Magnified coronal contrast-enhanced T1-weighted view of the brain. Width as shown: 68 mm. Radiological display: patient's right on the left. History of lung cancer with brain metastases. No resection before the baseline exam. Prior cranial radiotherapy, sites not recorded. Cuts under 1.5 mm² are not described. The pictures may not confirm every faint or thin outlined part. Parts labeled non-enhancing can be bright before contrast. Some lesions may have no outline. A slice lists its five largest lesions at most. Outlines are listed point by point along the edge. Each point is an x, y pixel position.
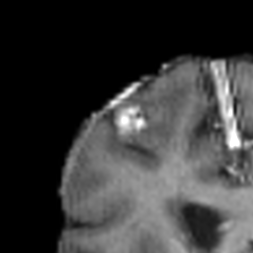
In the right frontal lobe there is an enhancing nodule, 9 × 8 mm. Position: outline 125,106 139,106 139,115 148,125 139,132 123,135 114,123 114,117.